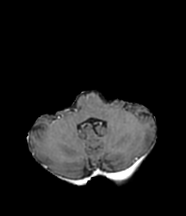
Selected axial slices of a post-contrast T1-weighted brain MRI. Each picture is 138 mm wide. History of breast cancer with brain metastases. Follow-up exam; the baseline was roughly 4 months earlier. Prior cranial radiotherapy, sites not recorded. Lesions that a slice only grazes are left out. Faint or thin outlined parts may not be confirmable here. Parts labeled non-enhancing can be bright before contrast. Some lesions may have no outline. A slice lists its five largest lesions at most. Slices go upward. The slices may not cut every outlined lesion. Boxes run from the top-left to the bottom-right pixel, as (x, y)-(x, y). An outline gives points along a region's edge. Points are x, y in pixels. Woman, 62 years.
Slice 1: No metastasis recorded here.
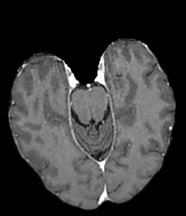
Slice 2: No lesion marked on this slice.
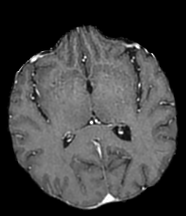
Slice 3: No metastasis recorded here.
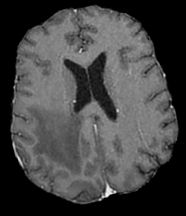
Slice 4: No metastasis recorded here.
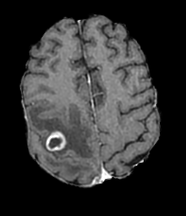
Slice 5: Metastasis in the right frontoparietal region, 17 × 16 mm, box (45, 130)-(67, 151).
One metastasis of 17 × 16 mm (2.2 mL) lies in the right frontoparietal region.